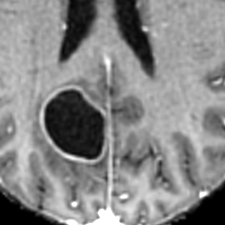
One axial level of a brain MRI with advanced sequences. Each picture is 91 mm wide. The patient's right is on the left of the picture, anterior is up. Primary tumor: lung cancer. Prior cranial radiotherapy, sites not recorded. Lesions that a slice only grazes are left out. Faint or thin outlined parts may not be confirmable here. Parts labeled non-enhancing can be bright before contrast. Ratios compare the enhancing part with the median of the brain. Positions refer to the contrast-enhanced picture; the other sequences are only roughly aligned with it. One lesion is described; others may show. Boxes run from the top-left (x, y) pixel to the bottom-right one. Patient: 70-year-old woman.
Contrast-enhanced T1-weighted image.
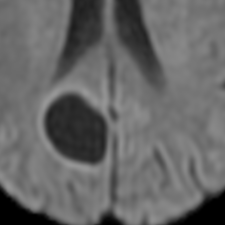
Diffusion-weighted image.
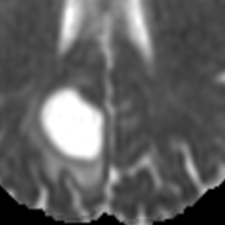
ADC map.
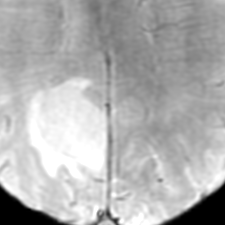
Susceptibility-weighted image.
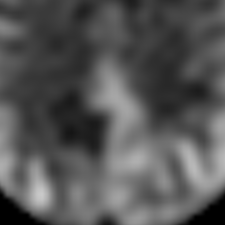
ASL perfusion image.
In the right parieto-occipital region there is a ring-enhancing metastasis, 35 × 27 mm. It is ring-enhancing. In the picture: box (38, 85) to (109, 163). There is no marked susceptibility signal loss in it.